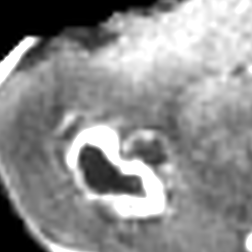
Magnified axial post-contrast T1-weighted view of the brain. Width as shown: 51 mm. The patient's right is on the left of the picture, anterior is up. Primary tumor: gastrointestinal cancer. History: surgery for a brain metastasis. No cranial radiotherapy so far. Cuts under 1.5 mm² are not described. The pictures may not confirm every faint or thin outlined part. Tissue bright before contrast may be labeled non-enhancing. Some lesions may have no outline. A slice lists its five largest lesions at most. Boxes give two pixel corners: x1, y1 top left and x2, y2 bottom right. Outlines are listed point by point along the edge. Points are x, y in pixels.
There is a surgical cavity in the right cerebellar hemisphere, 26 × 20 mm on this slice. Position: box x1=60 y1=116 x2=171 y2=223. In the right cerebellar hemisphere there is enhancement along the surgical cavity, 29 × 12 mm in two parts. Position: parts at outline 66,109 100,109 103,114 91,119 80,117 57,138 53,131 60,127 and outline 137,129 157,129 168,139 171,148 171,167 173,170 181,172 182,184 186,185 185,188 181,185 169,187 170,177 168,175 164,175 160,179 155,175 158,164 167,158 155,141 141,140 134,149 128,151 123,149 123,138 130,136.